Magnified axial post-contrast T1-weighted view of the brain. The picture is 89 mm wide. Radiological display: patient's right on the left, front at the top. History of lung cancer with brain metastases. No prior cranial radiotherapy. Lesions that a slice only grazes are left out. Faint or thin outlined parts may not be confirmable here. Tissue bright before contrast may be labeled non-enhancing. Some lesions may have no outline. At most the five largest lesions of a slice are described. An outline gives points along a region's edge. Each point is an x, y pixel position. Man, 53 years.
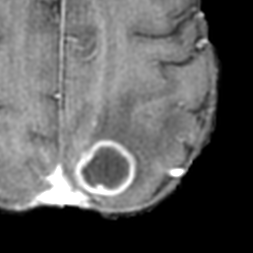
In the left frontoparietal region there is a ring-enhancing metastasis, 23 × 21 mm. It is ring-enhancing. Location in the picture: outline 103,137 136,158 134,183 119,197 89,195 74,182 76,161.